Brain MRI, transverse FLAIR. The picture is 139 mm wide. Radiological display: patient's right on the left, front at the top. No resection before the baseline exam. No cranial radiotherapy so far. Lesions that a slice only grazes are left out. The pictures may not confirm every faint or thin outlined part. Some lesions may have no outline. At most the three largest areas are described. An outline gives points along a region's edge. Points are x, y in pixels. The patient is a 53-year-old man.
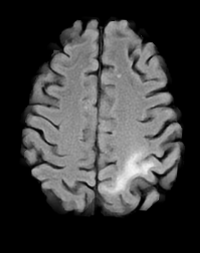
{"edema 1": "41 × 19 mm; outline 141,149 147,151 144,159 152,160 155,163 149,171 148,175 139,175 133,178 125,190 116,195 104,192 102,186 113,183 118,174 123,170 128,156 135,150"}